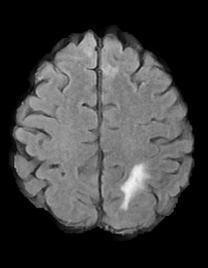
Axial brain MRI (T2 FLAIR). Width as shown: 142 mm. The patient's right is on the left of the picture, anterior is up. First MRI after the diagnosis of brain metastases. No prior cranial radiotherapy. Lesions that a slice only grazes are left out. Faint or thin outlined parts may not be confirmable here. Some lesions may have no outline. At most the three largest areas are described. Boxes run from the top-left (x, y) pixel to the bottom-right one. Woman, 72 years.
An area of bright signal 35 × 16 mm across, in keeping with edema, touches no outlined lesion on this slice. Extent of the bright signal: box (120, 163) to (149, 211). A lesion of 3 mm in the left frontal lobe has surrounding bright signal, in keeping with edema, over 10 × 7 mm. Extent of the bright signal: box (104, 66) to (118, 75). Bright signal of 6 × 3 mm, in keeping with edema, borders a 5 mm lesion in the right frontal lobe. Extent of the bright signal: box (84, 48) to (92, 53).